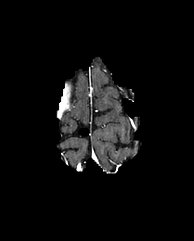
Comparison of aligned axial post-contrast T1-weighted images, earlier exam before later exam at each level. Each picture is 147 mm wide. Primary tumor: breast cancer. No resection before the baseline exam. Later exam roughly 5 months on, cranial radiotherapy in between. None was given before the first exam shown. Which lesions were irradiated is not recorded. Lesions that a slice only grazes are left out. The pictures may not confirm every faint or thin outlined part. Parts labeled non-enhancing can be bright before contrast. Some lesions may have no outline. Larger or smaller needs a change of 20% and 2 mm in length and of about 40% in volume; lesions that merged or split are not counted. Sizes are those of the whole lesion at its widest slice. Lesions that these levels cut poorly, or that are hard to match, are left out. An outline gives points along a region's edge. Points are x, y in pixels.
Level 1, earlier: lesion over the right frontal region, 29 mm, outline 65,82 68,82 71,86 71,98 69,100 70,108 64,112 62,115 62,118 59,119 57,117 57,111 59,109 59,103 61,101 61,97 63,95 63,89 65,87.
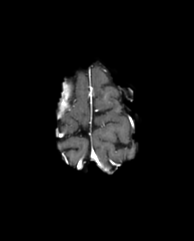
Level 1, later: the lesion over the right frontal region measures 30 mm, previously 29 mm (volume 0.88 to 1.1 mL), outline 64,82 67,82 71,87 70,109 66,110 62,118 57,120 56,112 58,108 58,103 60,102 60,98 62,96.
Findings: Outlined metastases on the whole exam: one earlier, one now. Their total volume went from 0.88 to 1.1 mL.